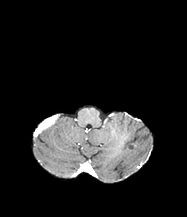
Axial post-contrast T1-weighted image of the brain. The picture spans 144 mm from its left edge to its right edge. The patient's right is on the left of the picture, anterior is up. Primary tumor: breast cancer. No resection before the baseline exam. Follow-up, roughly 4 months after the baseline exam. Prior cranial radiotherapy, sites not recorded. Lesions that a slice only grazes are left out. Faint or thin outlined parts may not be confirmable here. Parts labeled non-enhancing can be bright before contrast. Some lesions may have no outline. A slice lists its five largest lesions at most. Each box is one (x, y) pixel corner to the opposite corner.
{"cavity": "in the left cerebellar hemisphere, 4 mm; box (129, 145) to (133, 149)", "lesion 1": "enhancement along the surgical cavity in the left cerebellar hemisphere, 5 mm, faint; box (131, 142) to (136, 148)"}